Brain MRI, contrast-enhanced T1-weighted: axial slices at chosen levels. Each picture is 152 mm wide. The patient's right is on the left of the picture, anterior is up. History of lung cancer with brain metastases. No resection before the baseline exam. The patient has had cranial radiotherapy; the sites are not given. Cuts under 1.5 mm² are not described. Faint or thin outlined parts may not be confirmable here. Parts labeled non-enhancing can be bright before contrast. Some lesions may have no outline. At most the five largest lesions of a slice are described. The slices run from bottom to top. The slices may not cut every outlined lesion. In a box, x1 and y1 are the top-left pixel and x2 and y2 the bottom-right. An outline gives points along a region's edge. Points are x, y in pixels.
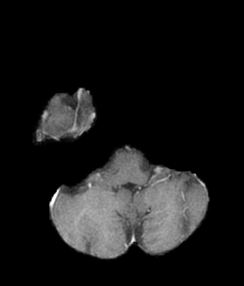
Slice 1: No lesion marked on this slice.
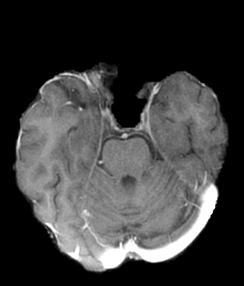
Slice 2: No lesion marked on this slice.
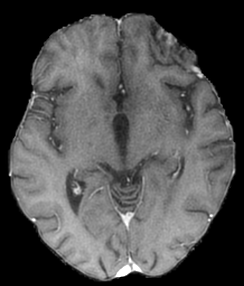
Slice 3: No lesion marked on this slice.
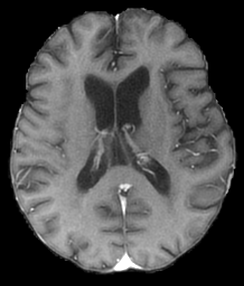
Slice 4: No lesion marked on this slice.
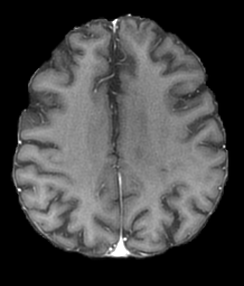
Slice 5: No metastasis is outlined at this level.
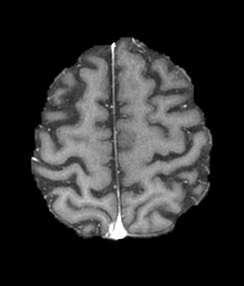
Slice 6: No metastasis is outlined at this level.
No enhancing metastasis is recorded on this study.